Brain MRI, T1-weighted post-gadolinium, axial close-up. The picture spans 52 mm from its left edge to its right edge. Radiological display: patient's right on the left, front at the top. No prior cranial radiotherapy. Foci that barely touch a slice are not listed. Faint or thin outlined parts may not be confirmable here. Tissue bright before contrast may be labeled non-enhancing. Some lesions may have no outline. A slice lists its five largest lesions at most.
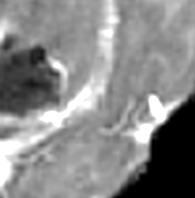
Findings: Postoperative cavity in the left cerebellar hemisphere, 25 × 19 mm. In the left medial cerebellum there is enhancement along the surgical cavity, 9 × 5 mm in the part shown. There is enhancement along the surgical cavity in the left cerebellar hemisphere, measuring 8 × 4 mm.
Impression: Enhancement along the surgical cavity in the left medial cerebellum.